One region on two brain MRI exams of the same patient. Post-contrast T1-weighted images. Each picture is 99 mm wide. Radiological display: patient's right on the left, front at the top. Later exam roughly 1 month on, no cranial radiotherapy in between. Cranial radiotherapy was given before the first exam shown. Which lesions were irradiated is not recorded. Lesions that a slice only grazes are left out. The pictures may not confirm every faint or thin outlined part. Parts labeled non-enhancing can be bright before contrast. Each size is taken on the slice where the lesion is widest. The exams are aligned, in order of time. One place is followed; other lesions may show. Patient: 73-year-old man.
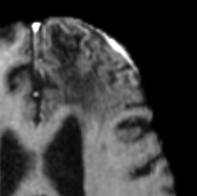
First exam: 33 mm across, 1.3 mL.
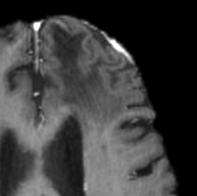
Second exam: 20 mm across, 0.56 mL.
Target: a plaque-like enhancing deposit over the left frontal region. On the second exam, it decreased from 33 to 20 mm.